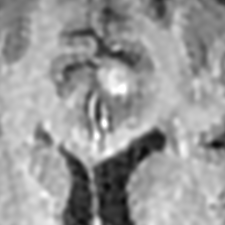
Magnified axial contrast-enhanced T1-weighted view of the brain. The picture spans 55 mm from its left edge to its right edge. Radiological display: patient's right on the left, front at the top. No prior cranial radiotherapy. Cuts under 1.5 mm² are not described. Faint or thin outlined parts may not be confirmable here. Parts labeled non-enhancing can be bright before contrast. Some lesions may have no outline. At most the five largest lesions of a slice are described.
There is a metastasis in the left frontal lobe, measuring 9 × 8 mm.